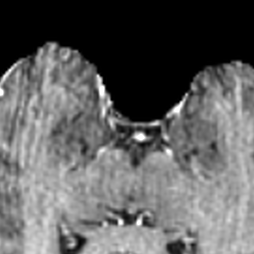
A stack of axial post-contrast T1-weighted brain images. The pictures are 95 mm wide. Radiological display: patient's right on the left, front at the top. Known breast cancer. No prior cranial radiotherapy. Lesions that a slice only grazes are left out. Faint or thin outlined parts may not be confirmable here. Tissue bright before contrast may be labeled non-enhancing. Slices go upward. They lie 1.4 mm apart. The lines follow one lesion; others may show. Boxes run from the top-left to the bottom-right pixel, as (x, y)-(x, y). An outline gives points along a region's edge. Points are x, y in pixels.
Slice 1: the lesion has no outline here.
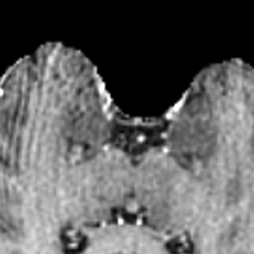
Slice 2: 3 mm, box (135, 118)-(142, 122).
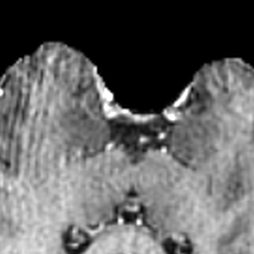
Slice 3: 7 × 4 mm, outline (132, 114) (149, 114) (150, 117) (147, 122) (136, 122) (131, 119).
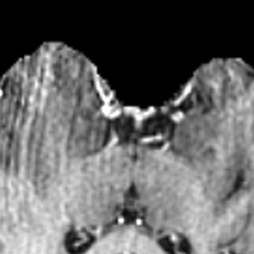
Slice 4: 8 × 7 mm, outline (133, 106) (150, 115) (141, 123) (140, 127) (137, 127) (134, 119) (131, 117) (130, 107).
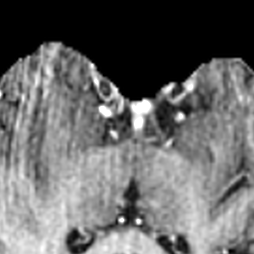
Slice 5: 14 × 8 mm, outline (142, 100) (149, 102) (150, 112) (144, 117) (142, 136) (136, 137) (131, 130) (129, 103).
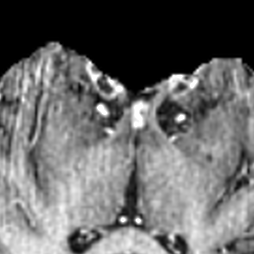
Slice 6: 11 × 7 mm, outline (135, 101) (144, 101) (148, 104) (148, 112) (142, 114) (144, 127) (135, 130) (131, 127) (131, 103).
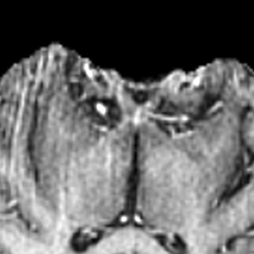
Slice 7: 8 × 5 mm, outline (137, 107) (141, 108) (141, 116) (145, 122) (136, 127) (131, 125) (131, 119) (135, 115).
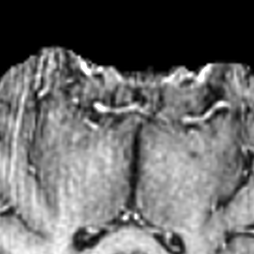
Slice 8: the lesion has no outline here.
There is an enhancing lesion in the paramedian frontal region. It measures 14 × 8 mm in the axial plane and 8 mm in total height, with a volume of 0.27 mL.